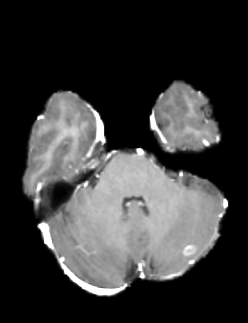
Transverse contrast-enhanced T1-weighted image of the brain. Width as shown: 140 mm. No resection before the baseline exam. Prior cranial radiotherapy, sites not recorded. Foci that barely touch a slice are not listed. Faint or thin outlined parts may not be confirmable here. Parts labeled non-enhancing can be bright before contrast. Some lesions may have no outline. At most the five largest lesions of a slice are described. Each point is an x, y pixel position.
An enhancing lesion in the left cerebellar hemisphere measures 9 × 7 mm. Location in the picture: (187, 250).